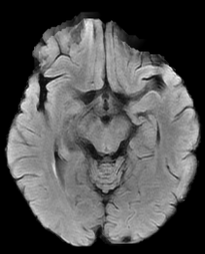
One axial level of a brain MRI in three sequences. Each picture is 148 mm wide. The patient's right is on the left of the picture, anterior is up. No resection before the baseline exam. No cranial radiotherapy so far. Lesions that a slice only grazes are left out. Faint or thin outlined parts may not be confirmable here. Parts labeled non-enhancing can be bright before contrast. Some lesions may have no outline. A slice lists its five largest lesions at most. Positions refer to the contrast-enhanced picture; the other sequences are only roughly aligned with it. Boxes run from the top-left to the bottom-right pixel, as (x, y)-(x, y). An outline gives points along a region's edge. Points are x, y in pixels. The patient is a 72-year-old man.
FLAIR image.
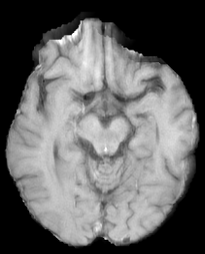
Pre-contrast T1-weighted image.
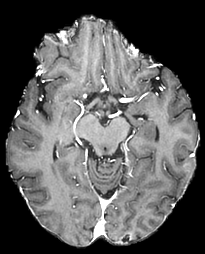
T1-weighted post-gadolinium image.
In the left occipital lobe there is an enhancing metastasis, 12 × 7 mm in three parts. In the picture: parts at outline (126, 234) (122, 238) (122, 240) (121, 240) (122, 241) (122, 245) (118, 242) (118, 240) (120, 237) (121, 237) and box (125, 241)-(128, 244) and box (127, 232)-(131, 241).